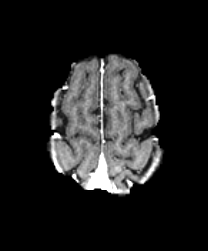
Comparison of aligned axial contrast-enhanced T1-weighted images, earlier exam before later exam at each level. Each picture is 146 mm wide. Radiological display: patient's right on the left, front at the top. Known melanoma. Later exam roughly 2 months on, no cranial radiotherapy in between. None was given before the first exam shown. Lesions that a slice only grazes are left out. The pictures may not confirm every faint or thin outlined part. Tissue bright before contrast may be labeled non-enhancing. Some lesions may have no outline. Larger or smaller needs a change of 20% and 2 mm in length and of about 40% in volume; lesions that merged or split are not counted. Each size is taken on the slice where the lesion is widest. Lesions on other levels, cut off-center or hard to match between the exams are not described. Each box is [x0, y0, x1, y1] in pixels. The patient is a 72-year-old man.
Level 1, earlier: lesion in the left frontoparietal region, 5 mm, box [115, 166, 121, 173].
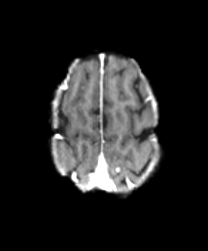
Level 1, later: the lesion in the left frontoparietal region measures about the same, 5 mm, box [115, 167, 120, 173].
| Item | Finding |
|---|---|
| Outlined metastases | 1 earlier, 1 later |
| Their volume | 0.05 to 0.04 mL |
| Changes | one stable |